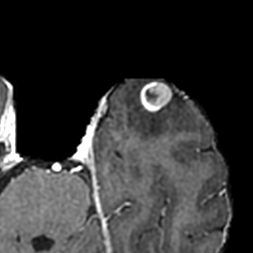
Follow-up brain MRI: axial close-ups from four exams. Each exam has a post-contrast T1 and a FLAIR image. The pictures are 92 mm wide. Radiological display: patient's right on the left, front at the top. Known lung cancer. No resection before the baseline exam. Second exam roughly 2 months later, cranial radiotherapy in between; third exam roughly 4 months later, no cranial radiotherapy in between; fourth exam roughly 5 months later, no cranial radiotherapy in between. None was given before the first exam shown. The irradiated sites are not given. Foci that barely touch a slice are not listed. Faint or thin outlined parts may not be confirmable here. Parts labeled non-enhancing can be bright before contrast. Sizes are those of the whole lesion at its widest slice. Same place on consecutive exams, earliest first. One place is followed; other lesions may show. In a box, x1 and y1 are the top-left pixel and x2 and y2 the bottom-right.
First exam: 13 × 12 mm, 0.76 mL, box x1=140 y1=80 x2=173 y2=112.
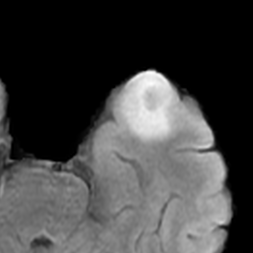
First exam, FLAIR: edema 25 × 21 mm at this level, 4.9 mL in all.
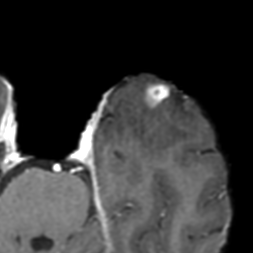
Second exam: 12 × 9 mm, 0.39 mL, box x1=144 y1=82 x2=172 y2=111.
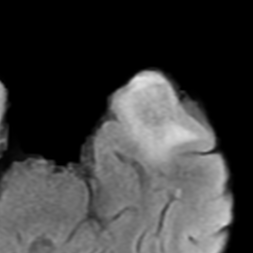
Second exam, FLAIR: edema 32 × 22 mm at this level, 3.5 mL in all.
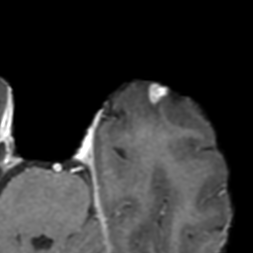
Third exam: 9 × 8 mm, 0.21 mL, box x1=148 y1=82 x2=170 y2=104.
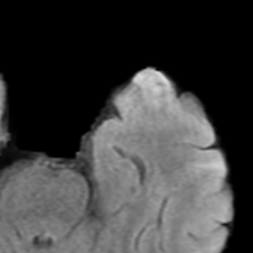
Third exam, FLAIR image.
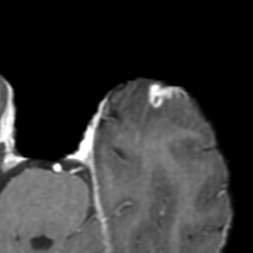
Fourth exam: 11 × 10 mm, 0.31 mL, box x1=148 y1=82 x2=173 y2=110.
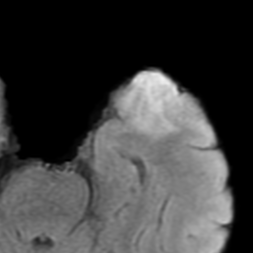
Fourth exam, FLAIR: edema 13 × 10 mm at this level, 1.2 mL in all.
The images follow a lesion in the left temporal lobe. On the second exam, it measures 12 mm, previously 13 mm (volume 0.76 to 0.39 mL). On the third exam, it decreased from 12 to 9 mm (volume 0.39 to 0.21 mL). On the fourth exam, it measures 11 mm against 9 mm before (volume 0.21 to 0.31 mL). Over the same time the edema decreased from 4.9 to 1.2 mL.